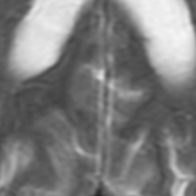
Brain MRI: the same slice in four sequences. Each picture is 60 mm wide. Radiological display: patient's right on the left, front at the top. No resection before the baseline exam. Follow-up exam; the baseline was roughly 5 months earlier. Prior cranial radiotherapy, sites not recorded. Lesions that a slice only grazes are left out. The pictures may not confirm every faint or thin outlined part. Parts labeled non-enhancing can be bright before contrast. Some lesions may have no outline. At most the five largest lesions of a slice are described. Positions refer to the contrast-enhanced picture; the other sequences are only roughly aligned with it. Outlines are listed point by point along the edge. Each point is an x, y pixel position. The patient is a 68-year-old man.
T2-weighted image.
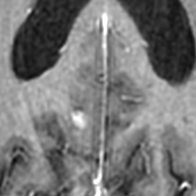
Contrast-enhanced T1-weighted image.
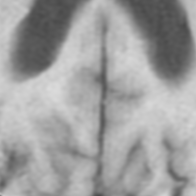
Pre-contrast T1-weighted image.
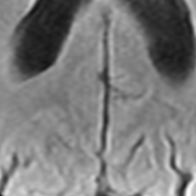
FLAIR image.
An enhancing nodule, 7 × 5 mm, lies in the right parietal lobe. There is no edema around it at this level. In the picture: outline 71,111 86,112 88,116 86,129 75,127 70,117.